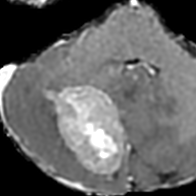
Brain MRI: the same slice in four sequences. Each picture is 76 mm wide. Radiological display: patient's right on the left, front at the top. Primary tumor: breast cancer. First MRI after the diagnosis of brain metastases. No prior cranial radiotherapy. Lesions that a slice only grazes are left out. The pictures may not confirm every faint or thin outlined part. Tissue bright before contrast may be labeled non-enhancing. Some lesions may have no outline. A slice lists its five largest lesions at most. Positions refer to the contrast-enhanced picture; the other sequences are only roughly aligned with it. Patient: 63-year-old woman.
T1-weighted post-gadolinium image.
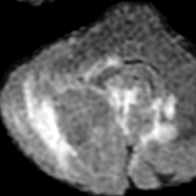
T2 FLAIR image.
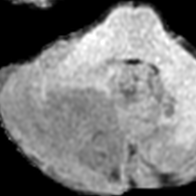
Pre-contrast T1-weighted image.
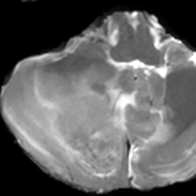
T2-weighted image.
There is an enhancing mass in the right cerebellar hemisphere, measuring 42 × 26 mm. Surrounding edema measures 68 × 51 mm on this slice.